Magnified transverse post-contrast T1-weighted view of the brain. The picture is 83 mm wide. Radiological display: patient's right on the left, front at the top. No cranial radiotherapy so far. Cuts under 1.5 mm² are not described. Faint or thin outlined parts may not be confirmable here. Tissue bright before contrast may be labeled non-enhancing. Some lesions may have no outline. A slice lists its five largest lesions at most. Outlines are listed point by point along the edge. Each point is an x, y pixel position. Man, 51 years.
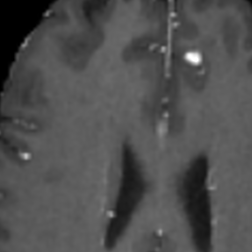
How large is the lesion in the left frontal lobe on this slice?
About 10 × 7 mm.
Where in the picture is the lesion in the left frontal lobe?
Outline 185,51 202,53 204,74 198,73 198,68 185,65 183,61.